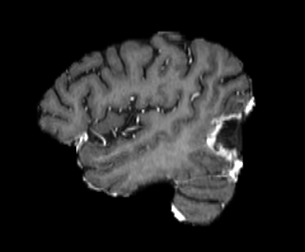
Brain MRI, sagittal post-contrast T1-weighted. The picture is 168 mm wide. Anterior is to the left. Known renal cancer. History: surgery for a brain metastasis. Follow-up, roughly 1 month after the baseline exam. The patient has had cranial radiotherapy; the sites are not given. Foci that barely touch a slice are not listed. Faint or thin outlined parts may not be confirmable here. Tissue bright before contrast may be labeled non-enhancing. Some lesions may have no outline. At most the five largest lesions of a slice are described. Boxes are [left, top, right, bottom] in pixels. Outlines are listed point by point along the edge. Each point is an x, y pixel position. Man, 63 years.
A resection cavity of 21 × 14 mm lies in the right cerebral hemisphere. Position: box [213, 119, 237, 150]. Enhancing tissue at the cavity margin, 28 mm long and up to 6 mm thick, lies in the right cerebral hemisphere. Location in the picture: outline 233,113 236,113 238,117 234,117 231,121 226,121 224,123 214,145 215,150 217,150 219,148 219,144 222,143 227,150 232,150 235,148 237,154 232,159 232,163 228,160 219,158 217,155 213,154 208,149 205,143 205,138 206,133 212,125 211,122 214,119 217,119 219,117 227,117.